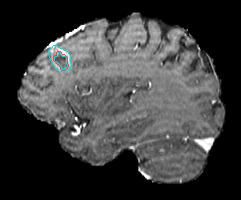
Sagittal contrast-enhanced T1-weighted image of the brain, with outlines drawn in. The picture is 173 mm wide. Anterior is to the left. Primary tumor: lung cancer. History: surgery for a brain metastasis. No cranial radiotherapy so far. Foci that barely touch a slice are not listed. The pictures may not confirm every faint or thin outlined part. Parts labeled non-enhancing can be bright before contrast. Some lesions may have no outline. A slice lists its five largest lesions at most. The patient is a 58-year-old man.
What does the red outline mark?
A resection cavity of 14 × 9 mm lies in the right frontal lobe.
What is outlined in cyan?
Enhancing tissue at the cavity margin in the right frontal lobe measures 21 mm long and up to 6 mm thick.